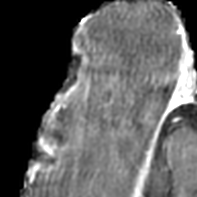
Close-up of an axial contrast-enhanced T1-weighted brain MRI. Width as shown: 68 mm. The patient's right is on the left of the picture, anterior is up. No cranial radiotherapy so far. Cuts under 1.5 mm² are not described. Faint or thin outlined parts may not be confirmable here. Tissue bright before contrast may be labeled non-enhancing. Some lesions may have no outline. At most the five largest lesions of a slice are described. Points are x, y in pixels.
There is a surgical cavity in the right temporal lobe, 49 × 14 mm on this slice. Position: (55, 143).